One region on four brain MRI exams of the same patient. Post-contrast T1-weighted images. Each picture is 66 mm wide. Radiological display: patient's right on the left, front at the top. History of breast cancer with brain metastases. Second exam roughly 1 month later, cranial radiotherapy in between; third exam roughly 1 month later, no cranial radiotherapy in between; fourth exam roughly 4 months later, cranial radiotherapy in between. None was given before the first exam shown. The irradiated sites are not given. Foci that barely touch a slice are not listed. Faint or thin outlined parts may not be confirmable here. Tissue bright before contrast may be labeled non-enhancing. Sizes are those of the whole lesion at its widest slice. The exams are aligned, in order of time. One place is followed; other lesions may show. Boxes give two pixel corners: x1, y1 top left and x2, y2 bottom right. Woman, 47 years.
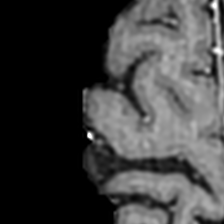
First exam: no lesion outlined at this place.
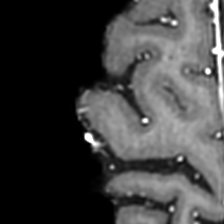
Second exam: no lesion outlined at this place.
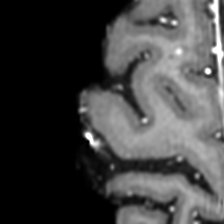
Third exam: 3 mm, 0.01 mL, box x1=176 y1=47 x2=183 y2=54.
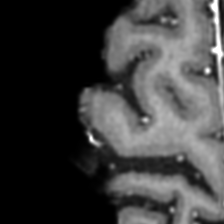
Fourth exam: no lesion outlined at this place.
The images follow a metastasis in the right frontal lobe. On the second exam, it has no outline yet. On the third exam, it was not there before and measures 3 mm. On the fourth exam, it has no outline now; it measured 3 mm.